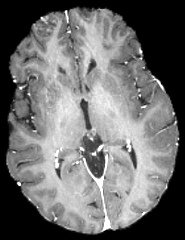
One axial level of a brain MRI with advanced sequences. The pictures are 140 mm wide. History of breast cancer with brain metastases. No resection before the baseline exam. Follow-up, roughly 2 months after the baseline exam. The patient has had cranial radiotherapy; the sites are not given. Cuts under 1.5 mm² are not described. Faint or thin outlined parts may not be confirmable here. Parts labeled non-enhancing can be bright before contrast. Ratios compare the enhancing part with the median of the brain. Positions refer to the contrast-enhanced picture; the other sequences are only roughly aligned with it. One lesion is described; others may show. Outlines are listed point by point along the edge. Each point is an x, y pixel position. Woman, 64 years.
T1-weighted post-gadolinium image.
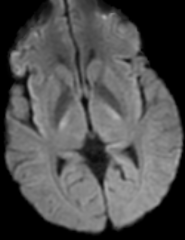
Diffusion-weighted image.
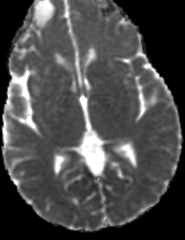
ADC map.
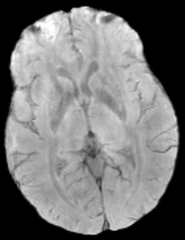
Susceptibility-weighted image.
A ring-enhancing metastasis in the right frontal lobe measures 21 × 16 mm. A rim of enhancement surrounds a non-enhancing core. Location in the picture: outline (43, 17) (50, 17) (52, 19) (55, 19) (57, 22) (59, 21) (58, 31) (55, 34) (52, 34) (46, 40) (43, 39) (41, 40) (35, 35) (35, 29) (37, 27) (38, 22).